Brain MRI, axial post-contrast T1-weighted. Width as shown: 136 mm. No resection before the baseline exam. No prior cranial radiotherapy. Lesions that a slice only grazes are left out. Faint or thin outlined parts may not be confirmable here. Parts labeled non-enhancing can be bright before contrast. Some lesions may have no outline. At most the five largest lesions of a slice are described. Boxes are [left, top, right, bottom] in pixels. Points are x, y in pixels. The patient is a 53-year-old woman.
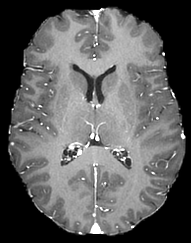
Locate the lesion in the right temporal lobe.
Box [10, 141, 14, 146].
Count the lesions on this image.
One: 4 mm in the right temporal lobe.